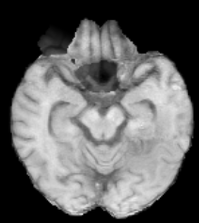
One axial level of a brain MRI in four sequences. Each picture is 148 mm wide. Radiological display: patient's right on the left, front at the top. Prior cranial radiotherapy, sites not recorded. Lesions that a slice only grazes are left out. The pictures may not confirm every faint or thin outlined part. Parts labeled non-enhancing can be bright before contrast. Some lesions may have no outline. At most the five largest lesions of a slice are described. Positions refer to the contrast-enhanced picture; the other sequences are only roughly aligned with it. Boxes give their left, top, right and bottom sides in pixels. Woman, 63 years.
Unenhanced T1-weighted image.
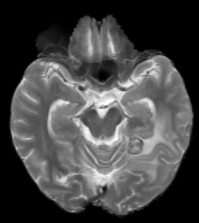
T2-weighted image.
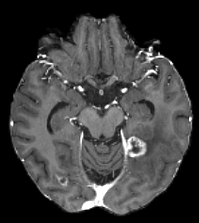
T1-weighted post-gadolinium image.
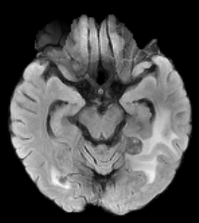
T2 FLAIR image.
Findings: Two lesions are outlined on this slice. There is a metastatic lesion in the right temporo-occipital region, measuring 12 × 9 mm. A non-enhancing core lies within it. T2/FLAIR-bright signal around it, in keeping with edema, spans 21 × 10 mm. Position: box left=55, top=174, right=69, bottom=186. An enhancing metastasis, 18 × 17 mm, lies near the tentorium on the left. Its center does not enhance. Bright T2/FLAIR signal (edema or treatment change) of 56 × 35 mm surrounds it. In the picture: box left=125, top=135, right=146, bottom=158.
Impression: Multiple brain metastases.